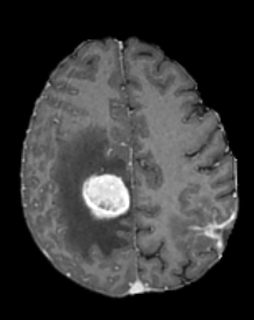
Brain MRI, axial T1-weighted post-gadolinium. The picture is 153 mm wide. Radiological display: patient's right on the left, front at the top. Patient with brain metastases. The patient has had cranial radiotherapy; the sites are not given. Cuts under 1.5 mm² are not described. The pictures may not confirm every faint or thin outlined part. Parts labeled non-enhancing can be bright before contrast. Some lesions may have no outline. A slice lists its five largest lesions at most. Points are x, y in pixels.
There is a surgical cavity in the left parietal lobe, 14 × 10 mm on this slice. Position: (226, 230). There is a metastasis in the right cerebral hemisphere, measuring 32 × 31 mm. Location in the picture: (106, 196). Enhancement along the surgical cavity, 30 mm long and up to 8 mm thick, lies over the left parietal region. In the picture: (210, 230).